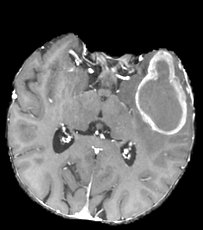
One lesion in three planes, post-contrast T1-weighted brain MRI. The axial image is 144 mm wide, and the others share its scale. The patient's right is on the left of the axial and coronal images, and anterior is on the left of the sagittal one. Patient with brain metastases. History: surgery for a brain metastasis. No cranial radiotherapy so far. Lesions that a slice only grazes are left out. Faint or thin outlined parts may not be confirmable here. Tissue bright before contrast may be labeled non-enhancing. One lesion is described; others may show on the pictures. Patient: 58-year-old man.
Axial: 61 × 36 mm.
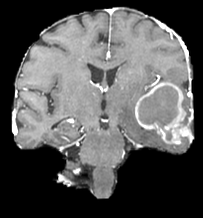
Coronal: 47 × 38 mm.
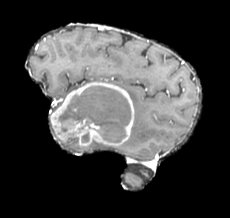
Sagittal: 61 × 49 mm.
{"lesion": "outlined tumor tissue touching the cavity in the left cerebral hemisphere", "size": "61 mm in the axial plane and 46 mm in height, 45 mL", "part labeled non-enhancing": "59%"}